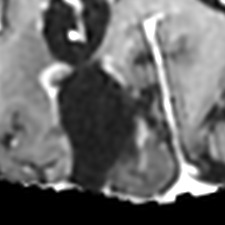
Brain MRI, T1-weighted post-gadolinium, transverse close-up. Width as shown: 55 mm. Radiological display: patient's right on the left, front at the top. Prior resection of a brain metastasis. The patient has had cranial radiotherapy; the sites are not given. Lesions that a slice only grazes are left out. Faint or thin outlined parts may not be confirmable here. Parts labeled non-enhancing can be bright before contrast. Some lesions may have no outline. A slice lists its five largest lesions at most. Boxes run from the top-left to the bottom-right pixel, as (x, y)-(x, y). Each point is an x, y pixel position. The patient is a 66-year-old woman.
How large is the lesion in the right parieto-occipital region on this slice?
About 7 × 5 mm.
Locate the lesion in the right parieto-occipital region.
Box (135, 122)-(153, 149).
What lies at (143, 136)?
There is enhancing tissue at the cavity margin in the right parieto-occipital region, measuring 7 × 5 mm.